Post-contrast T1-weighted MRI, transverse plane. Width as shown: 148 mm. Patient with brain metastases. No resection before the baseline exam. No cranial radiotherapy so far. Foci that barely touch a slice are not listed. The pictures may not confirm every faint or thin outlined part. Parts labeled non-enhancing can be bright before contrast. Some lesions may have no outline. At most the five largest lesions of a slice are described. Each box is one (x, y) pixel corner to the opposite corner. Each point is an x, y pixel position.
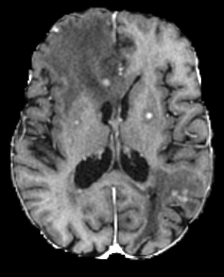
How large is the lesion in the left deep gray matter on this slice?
About 5 mm.
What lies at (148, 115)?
In the left deep gray matter there is an enhancing lesion, 5 mm.